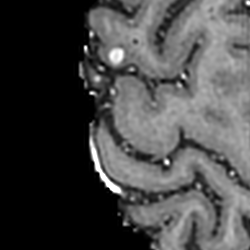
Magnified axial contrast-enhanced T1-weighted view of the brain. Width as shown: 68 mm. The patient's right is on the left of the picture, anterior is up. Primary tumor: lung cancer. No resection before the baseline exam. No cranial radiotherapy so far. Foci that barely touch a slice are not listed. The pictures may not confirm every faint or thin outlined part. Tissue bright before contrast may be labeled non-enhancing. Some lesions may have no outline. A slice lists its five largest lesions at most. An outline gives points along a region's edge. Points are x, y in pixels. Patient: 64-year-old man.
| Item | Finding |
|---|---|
| Lesion 1 | enhancing lesion in the right frontal lobe, 5 × 4 mm; outline 114,48 122,48 126,53 119,64 110,63 107,57 108,51 |